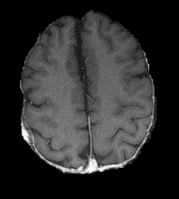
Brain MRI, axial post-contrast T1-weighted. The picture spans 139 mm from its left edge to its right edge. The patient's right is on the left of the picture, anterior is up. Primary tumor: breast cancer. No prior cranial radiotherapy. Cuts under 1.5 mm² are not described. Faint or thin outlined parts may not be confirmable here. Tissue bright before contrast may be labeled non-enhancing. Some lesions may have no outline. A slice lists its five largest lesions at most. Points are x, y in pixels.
- A thin, surface-based enhancing metastasis over the right parietal region measures 16 mm long and up to 5 mm thick. Position: (24, 132).